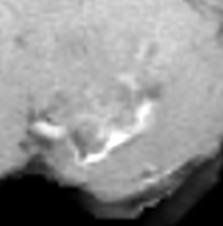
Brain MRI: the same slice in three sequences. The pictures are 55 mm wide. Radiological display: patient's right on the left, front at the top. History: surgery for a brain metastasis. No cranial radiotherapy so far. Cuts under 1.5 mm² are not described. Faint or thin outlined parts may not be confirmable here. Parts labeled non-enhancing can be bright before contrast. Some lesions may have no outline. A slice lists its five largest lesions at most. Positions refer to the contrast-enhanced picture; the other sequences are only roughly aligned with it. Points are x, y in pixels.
Unenhanced T1-weighted image.
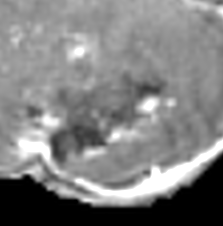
T1-weighted post-gadolinium image.
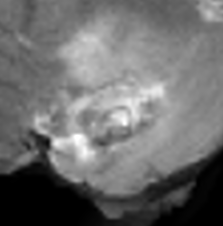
T2-weighted image.
Postoperative cavity in the left cerebellar hemisphere, 34 × 18 mm. T2/FLAIR-bright signal of 45 × 38 mm, edema or treatment change, borders it. Position: (91, 137). There is enhancing tissue at the cavity margin in the cerebellum near the midline, measuring 6 × 3 mm. Location in the picture: (53, 121). Enhancement along the surgical cavity in the left medial cerebellum measures 15 × 9 mm in two parts. It lies within the bright signal around the cavity. Position: parts at (79, 47) and (89, 83). There is enhancement along the surgical cavity in the left cerebellar hemisphere, measuring 8 × 6 mm. It lies within the bright signal around the cavity. Location in the picture: (156, 103).